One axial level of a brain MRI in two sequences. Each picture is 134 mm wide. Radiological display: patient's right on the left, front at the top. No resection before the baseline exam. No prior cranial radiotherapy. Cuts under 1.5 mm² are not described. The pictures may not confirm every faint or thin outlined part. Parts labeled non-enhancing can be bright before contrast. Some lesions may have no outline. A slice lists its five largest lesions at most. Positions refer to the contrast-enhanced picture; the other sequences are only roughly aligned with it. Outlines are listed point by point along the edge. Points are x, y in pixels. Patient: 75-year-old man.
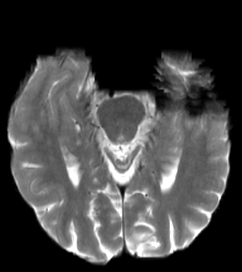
T2-weighted image.
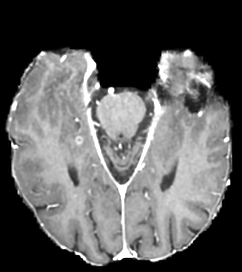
Post-contrast T1-weighted image.
Findings: There is an enhancing metastasis in the right temporal lobe, measuring 6 × 6 mm. Position: outline 77,135 82,135 84,138 83,145 81,146 76,145 74,140.
Impression: Enhancing metastasis in the right temporal lobe.